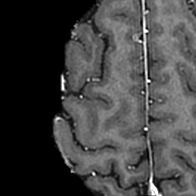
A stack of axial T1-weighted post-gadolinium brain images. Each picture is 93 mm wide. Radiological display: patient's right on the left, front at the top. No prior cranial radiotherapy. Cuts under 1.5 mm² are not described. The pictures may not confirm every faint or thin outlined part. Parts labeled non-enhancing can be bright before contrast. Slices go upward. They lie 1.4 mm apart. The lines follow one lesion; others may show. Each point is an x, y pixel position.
Slice 1: the lesion has no outline here.
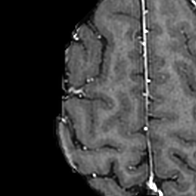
Slice 2: 7 mm from end to end in two parts, faint, parts at (67, 50) and (66, 59).
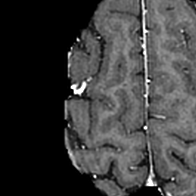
Slice 3: 12 mm from end to end in two parts, parts at (69, 53) and (69, 64).
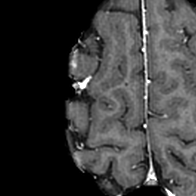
Slice 4: 16 mm long and up to 3 mm thick, faint, (71, 56).
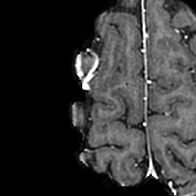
Slice 5: 14 mm long and up to 4 mm thick, (79, 64).
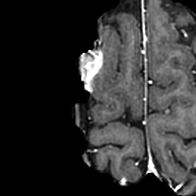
Slice 6: 18 × 12 mm, (88, 66).
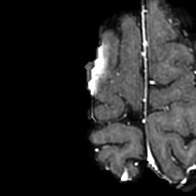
Slice 7: 24 × 8 mm, (100, 64).
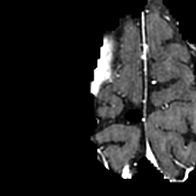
Slice 8: 29 × 9 mm, (102, 73).
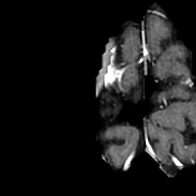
Slice 9: 20 mm long and up to 6 mm thick, (111, 77).
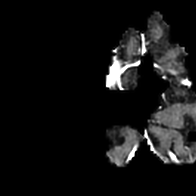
Slice 10: 19 mm from end to end in two parts, parts at (111, 80) and (115, 50).
Findings: The images show a thin, surface-based enhancing metastasis over the right frontal region. It extends over 29 mm in the axial plane and 12 mm in height; volume 0.88 mL.